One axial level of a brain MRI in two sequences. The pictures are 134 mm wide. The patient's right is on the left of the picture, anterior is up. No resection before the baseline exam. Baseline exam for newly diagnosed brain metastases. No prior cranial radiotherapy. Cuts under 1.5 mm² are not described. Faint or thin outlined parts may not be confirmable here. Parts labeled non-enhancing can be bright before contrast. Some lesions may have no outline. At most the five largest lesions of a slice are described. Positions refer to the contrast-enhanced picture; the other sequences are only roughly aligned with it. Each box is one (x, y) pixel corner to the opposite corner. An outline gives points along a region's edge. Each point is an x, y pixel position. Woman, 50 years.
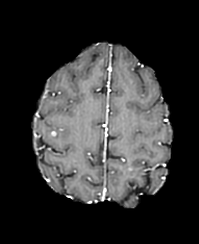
Contrast-enhanced T1-weighted image.
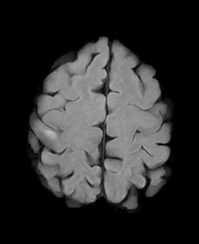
T2 FLAIR image.
Two lesions are outlined on this slice. A metastasis in the right frontoparietal region measures 5 × 4 mm. Bright T2/FLAIR signal (edema) of 8 × 5 mm surrounds it. Position: outline 52,130 57,132 56,137 51,135. There is an enhancing metastasis in the left parietal lobe, measuring 3 mm. In the picture: box (128, 168) to (132, 171).